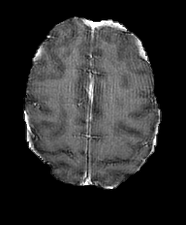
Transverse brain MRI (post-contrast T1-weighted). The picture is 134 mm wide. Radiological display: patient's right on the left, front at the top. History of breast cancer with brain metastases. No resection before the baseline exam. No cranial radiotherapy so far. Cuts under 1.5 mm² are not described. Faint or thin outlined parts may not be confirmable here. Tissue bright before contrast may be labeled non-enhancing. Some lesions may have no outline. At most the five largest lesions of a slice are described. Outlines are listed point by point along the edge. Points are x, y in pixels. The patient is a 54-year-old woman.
- Four lesions are outlined on this slice.
- There is a thin, surface-based enhancing metastasis over the right cerebral hemisphere, measuring 37 mm long and up to 4 mm thick. Location in the picture: outline 26,110 29,119 28,120 29,122 29,128 30,129 31,136 33,139 34,146 38,151 41,153 41,156 43,158 40,158 40,157 33,152 33,150 29,147 29,143 27,141 27,125 26,124 25,114 24,113.
- A thin, surface-based enhancing metastasis, 13 mm long and up to 5 mm thick, lies over the right frontal region. Position: outline 41,46 43,46 43,55 42,57 34,62 33,58 36,56 36,53.
- A sheet-like enhancing lesion over the left frontal region measures 44 mm from end to end in two parts. Position: parts at outline 102,21 113,21 114,23 119,23 123,25 127,31 122,32 114,28 106,27 and outline 138,39 142,43 145,55 147,56 147,62 139,55 137,44.
- Over the left cerebral hemisphere there is a plaque-like enhancing deposit, 32 mm from end to end in two parts. In the picture: parts at outline 154,136 156,136 156,144 154,146 154,151 150,154 153,144 and outline 158,111 160,111 160,123 159,124 159,126 157,127 158,128 158,133 155,134 156,132 156,127 157,126 157,123 159,121 159,116 158,115.